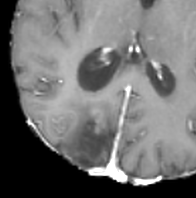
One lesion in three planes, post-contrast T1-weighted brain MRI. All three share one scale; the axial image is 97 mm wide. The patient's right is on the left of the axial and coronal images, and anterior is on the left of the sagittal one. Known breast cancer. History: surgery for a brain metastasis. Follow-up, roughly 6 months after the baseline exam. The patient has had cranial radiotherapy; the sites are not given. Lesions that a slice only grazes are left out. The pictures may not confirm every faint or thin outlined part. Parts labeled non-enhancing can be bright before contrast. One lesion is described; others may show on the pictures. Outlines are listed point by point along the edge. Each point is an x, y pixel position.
Axial: 13 mm long and up to 4 mm thick, faint, outline 92,109 99,109 103,113 103,122 105,128 102,129 99,134 95,133 96,117 92,114.
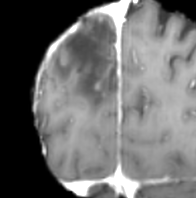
Coronal: 15 mm long and up to 3 mm thick, faint, outline 108,63 113,64 109,77 104,80 99,89 95,89 95,82 97,82 103,76 103,74 106,71 106,64.
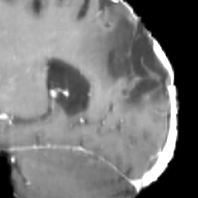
Sagittal: 20 mm long and up to 6 mm thick, faint, outline 135,75 142,76 139,79 139,82 134,88 125,89 121,93 116,93 114,91 106,93 107,89 114,86 117,79 125,78 129,82.
There is enhancing tissue at the cavity margin in the right parieto-occipital region. It extends over 13 mm in the axial plane and 16 mm in height; volume 0.33 mL.